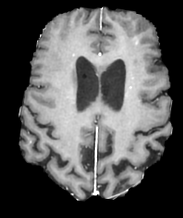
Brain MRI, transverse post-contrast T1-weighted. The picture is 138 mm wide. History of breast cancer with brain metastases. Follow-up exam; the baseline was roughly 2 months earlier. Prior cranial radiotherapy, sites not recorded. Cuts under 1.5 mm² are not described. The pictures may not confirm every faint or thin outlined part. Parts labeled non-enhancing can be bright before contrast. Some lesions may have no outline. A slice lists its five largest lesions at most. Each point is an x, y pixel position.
- This slice shows three metastases.
- A poorly enhancing lesion, 3 mm, lies in the right fronto-insular region. Location in the picture: (73, 55).
- In the left cerebral hemisphere there is a poorly enhancing lesion, 3 mm. Position: (130, 87).
- In the left frontal lobe there is a poorly enhancing lesion, 4 mm. Position: (137, 41).